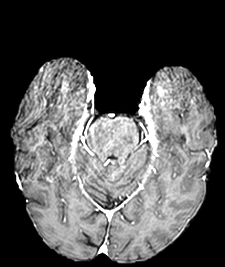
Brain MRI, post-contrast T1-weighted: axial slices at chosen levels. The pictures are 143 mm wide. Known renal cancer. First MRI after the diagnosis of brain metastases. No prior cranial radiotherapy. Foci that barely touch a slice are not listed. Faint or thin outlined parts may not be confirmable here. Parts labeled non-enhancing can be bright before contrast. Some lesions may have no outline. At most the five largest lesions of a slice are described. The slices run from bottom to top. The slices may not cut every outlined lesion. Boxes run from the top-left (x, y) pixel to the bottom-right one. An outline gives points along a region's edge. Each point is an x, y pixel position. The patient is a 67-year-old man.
Slice 1: No metastasis recorded here.
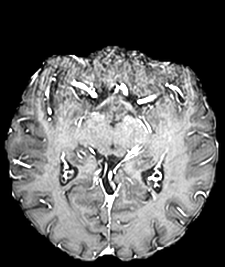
Slice 2: No metastasis recorded here.
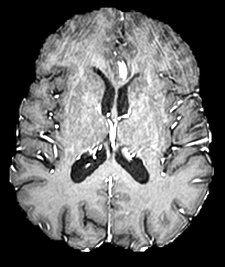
Slice 3: No metastasis is outlined at this level.
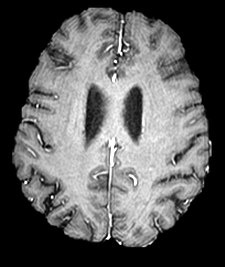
Slice 4: No metastasis is outlined at this level.
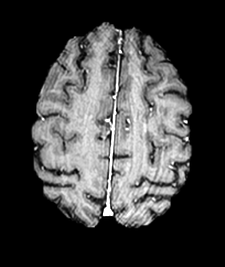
Slice 5: No lesion marked on this slice.
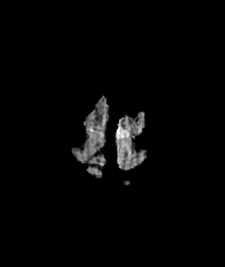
Slice 6: Metastasis at the surface of the left frontal region, 8 × 8 mm, outline 121,128 130,132 128,138 124,137 120,139 119,131.
- One metastasis of 8 × 8 mm (0.13 mL) lies at the surface of the left frontal region.